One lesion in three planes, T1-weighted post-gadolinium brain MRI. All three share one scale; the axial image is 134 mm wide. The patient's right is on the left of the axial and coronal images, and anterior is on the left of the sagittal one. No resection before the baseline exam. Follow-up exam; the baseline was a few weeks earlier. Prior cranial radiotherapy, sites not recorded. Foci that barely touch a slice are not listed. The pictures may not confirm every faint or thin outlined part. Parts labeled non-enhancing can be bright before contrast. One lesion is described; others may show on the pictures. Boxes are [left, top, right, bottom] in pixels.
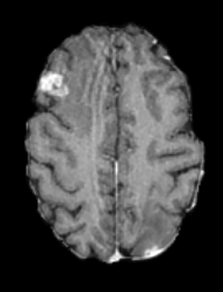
Axial: 20 × 16 mm, box [39, 71, 70, 98].
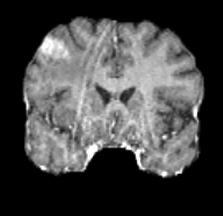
Coronal: 22 × 15 mm, box [39, 36, 71, 63].
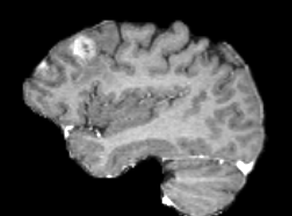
Sagittal: 17 × 16 mm, box [69, 35, 96, 62].
- There is an enhancing metastasis in the right frontal lobe.
- Overall size: 20 × 16 mm axially, 18 mm craniocaudally; volume 2.2 mL.
- About 5% of the lesion does not enhance.